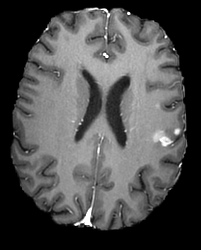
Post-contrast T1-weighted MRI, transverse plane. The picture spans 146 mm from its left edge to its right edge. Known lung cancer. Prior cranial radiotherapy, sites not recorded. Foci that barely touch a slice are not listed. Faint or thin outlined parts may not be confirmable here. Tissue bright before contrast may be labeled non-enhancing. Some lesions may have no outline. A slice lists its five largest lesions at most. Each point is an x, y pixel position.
An enhancing lesion, 16 × 12 mm, lies in the left frontoparietal region. Location in the picture: (160, 136). In the left frontal lobe there is a lesion, 4 mm. Its enhancement is faint at this level. Position: (156, 105). An enhancing lesion, 6 × 5 mm, lies in the left frontoparietal region. Position: (177, 131).